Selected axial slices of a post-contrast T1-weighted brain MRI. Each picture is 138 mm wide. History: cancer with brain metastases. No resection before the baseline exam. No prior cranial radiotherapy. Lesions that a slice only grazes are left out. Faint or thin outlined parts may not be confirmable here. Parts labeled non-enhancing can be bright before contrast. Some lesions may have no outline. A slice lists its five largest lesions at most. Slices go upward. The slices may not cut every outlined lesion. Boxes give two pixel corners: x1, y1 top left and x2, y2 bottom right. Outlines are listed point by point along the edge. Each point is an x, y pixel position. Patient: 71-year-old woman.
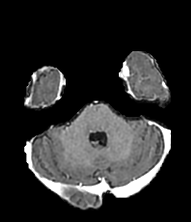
Slice 1: No lesion marked on this slice.
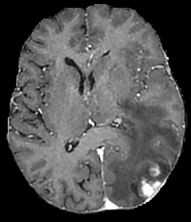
Slice 2: Metastasis in the left parieto-occipital region, 42 × 24 mm, outline 145,160 154,161 160,166 161,174 158,178 162,183 164,182 164,180 166,179 166,177 169,174 171,169 174,167 174,164 177,162 177,164 171,172 166,183 161,188 159,193 149,202 143,204 142,206 138,206 141,203 144,203 146,200 146,199 142,196 142,192 140,190 141,185 140,177 141,176 137,172 138,166.
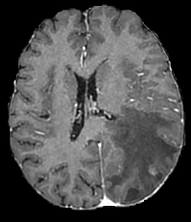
Slice 3: Enhancing metastasis in the left parieto-occipital region, 42 × 19 mm in two parts, parts at (162, 183) and box x1=149 y1=166 x2=157 y2=176.
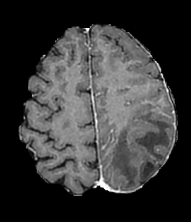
Slice 4: No metastasis recorded here.
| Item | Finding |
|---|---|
| Metastasis | single, 42 × 24 mm in the left parieto-occipital region, 12 mL |